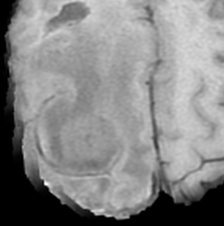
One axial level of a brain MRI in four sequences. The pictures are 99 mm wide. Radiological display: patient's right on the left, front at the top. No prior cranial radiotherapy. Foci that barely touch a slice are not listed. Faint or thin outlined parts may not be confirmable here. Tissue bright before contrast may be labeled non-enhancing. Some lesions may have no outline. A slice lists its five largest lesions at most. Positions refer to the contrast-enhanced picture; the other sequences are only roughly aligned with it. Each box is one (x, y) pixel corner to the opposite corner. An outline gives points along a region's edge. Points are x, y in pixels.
Unenhanced T1-weighted image.
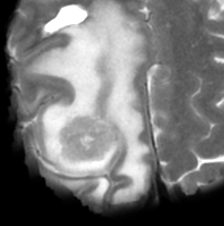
T2-weighted image.
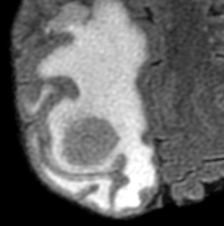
T2 FLAIR image.
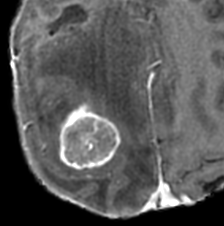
T1-weighted post-gadolinium image.
{"cavity": "in the right frontal lobe, 22 × 11 mm, edema 94 × 57 mm; box (43, 4) to (87, 39)", "lesion 1": "enhancement along the surgical cavity in the right frontal lobe, 19 × 10 mm in three parts, faint; parts at outline 42,30 47,38 48,36 52,36 59,32 60,34 55,39 51,40 39,49 35,49 34,46 36,43 36,40 41,37 41,36 39,34 and box (36, 27) to (39, 30) and outline 58,13 61,13 59,16 58,19 54,19 52,22 49,22 49,17 53,18", "lesion 2": "enhancing metastasis in the right frontoparietal region, 34 × 29 mm, within the edema around the cavity; box (57, 97) to (120, 173)"}